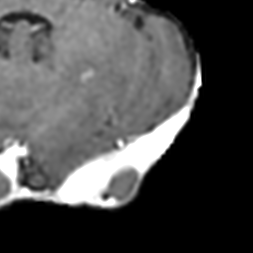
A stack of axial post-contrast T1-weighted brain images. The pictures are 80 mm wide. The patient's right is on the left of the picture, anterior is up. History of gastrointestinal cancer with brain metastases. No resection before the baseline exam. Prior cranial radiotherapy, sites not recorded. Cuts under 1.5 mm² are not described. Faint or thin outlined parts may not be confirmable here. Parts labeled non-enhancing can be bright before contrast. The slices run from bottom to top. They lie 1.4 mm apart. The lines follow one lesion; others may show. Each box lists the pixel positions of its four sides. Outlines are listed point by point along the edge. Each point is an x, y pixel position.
Slice 1: the lesion has no outline here.
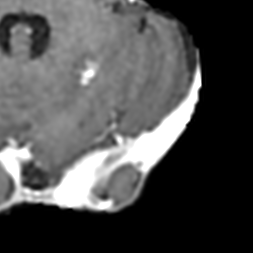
Slice 2: 12 × 7 mm, box left=76, top=56, right=104, bottom=88.
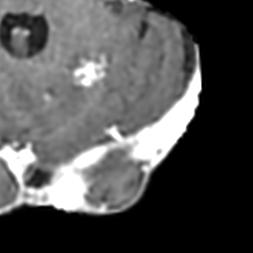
Slice 3: 14 × 10 mm, box left=72, top=50, right=108, bottom=88.
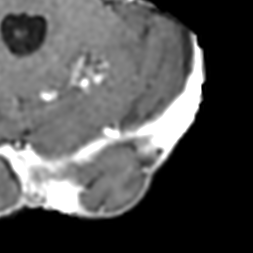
Slice 4: 16 × 13 mm in three parts, parts at box left=66, top=55, right=93, bottom=95 and box left=92, top=53, right=99, bottom=61 and box left=95, top=59, right=110, bottom=88.
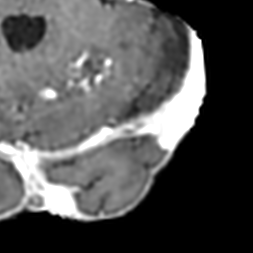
Slice 5: 17 mm long and up to 4 mm thick, outline (85, 48) (92, 54) (84, 63) (81, 77) (75, 79) (77, 82) (87, 77) (89, 83) (93, 84) (93, 77) (103, 67) (103, 61) (96, 53) (108, 55) (113, 61) (106, 81) (89, 93) (76, 88) (69, 90) (66, 88) (66, 82) (70, 78) (68, 65) (76, 61).
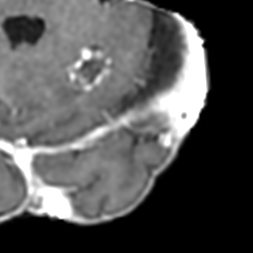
Slice 6: 17 mm long and up to 5 mm thick, box left=66, top=47, right=113, bottom=93.
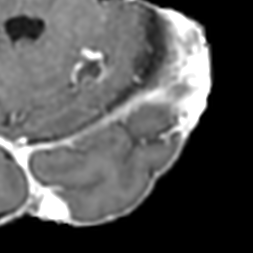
Slice 7: 16 mm long and up to 4 mm thick, box left=69, top=48, right=110, bottom=93.
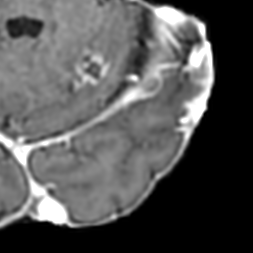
Slice 8: 15 mm long and up to 5 mm thick, box left=72, top=48, right=110, bottom=92.
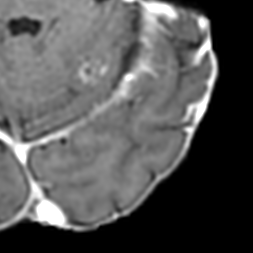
Slice 9: 10 × 8 mm, faint, box left=77, top=59, right=106, bottom=84.
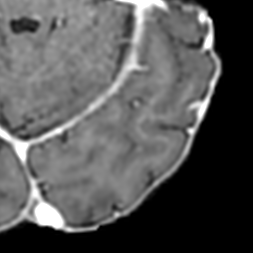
Slice 10: the lesion has no outline here.
There is enhancement along the surgical cavity in the left posterior fossa. It extends over 17 mm in the axial plane and 12 mm in height; volume 0.93 mL.